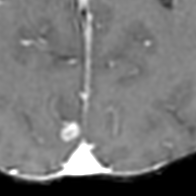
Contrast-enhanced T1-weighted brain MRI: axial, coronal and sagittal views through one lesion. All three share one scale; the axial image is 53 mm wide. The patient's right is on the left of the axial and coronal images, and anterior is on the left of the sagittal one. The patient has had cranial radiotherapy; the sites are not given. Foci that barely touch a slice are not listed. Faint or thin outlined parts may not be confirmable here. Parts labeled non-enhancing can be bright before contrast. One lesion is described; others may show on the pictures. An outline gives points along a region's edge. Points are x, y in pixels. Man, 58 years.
Axial: 7 × 6 mm, outline 74,120 81,125 82,135 76,141 62,141 61,127.
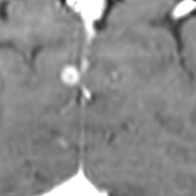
Coronal: 7 × 6 mm, outline 68,62 83,75 75,87 65,87 61,81 61,70.
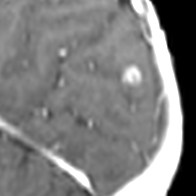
Sagittal: 7 × 6 mm, outline 129,63 142,70 140,88 124,88 120,82.
{"lesion": "metastasis in the paramedian occipital region", "size": "7 × 6 mm axial, 6 mm high, 0.11 mL"}